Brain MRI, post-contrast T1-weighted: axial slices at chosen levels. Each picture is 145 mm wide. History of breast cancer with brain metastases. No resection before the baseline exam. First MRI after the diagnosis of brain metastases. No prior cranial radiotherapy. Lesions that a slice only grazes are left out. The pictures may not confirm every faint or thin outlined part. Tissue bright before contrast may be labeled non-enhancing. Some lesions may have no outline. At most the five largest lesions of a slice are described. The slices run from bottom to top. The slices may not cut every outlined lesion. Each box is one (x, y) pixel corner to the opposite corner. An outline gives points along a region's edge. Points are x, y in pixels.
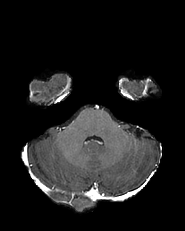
Slice 1: No metastasis recorded here.
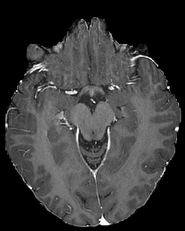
Slice 2: No lesion marked on this slice.
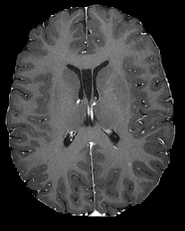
Slice 3: No lesion marked on this slice.
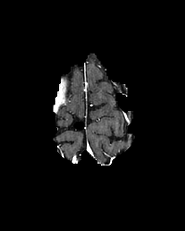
Slice 4: Plaque-like enhancing deposit over the right frontal region, 29 × 8 mm.
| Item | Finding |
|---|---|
| Metastasis | single, 29 × 8 mm over the right frontal region, 0.88 mL |